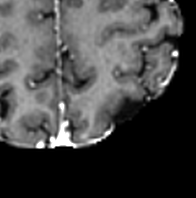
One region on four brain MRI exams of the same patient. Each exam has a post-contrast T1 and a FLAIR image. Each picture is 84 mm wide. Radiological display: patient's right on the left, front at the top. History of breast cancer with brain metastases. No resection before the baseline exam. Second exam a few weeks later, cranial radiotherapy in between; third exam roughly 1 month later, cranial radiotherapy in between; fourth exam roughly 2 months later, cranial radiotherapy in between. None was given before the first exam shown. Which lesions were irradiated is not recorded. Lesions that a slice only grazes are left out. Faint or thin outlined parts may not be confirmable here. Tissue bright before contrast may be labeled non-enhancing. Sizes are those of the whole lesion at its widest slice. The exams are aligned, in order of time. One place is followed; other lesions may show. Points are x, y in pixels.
First exam: no lesion outlined at this place.
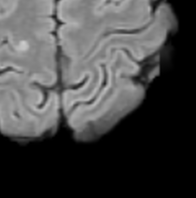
First exam, FLAIR image.
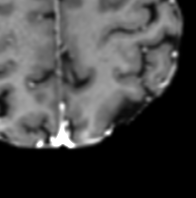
Second exam: no lesion outlined at this place.
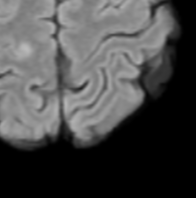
Second exam, FLAIR image.
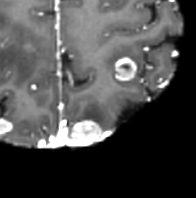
Third exam: 13 × 11 mm, 0.84 mL, (85, 132).
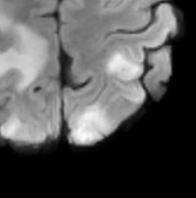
Third exam, FLAIR: edema 15 × 11 mm at this level, 2.6 mL in all.
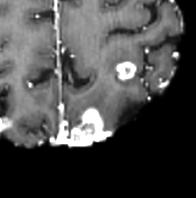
Fourth exam: 19 × 14 mm, 1.7 mL, (90, 129).
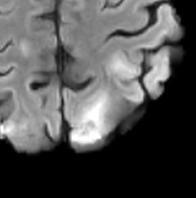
Fourth exam, FLAIR: edema 20 × 14 mm at this level, 2.1 mL in all.
{"lesion": "metastasis in the left parieto-occipital region", "second exam": "has no outline yet", "third exam": "has newly appeared (13 mm)", "fourth exam": "is larger: 19 mm, previously 13 mm"}